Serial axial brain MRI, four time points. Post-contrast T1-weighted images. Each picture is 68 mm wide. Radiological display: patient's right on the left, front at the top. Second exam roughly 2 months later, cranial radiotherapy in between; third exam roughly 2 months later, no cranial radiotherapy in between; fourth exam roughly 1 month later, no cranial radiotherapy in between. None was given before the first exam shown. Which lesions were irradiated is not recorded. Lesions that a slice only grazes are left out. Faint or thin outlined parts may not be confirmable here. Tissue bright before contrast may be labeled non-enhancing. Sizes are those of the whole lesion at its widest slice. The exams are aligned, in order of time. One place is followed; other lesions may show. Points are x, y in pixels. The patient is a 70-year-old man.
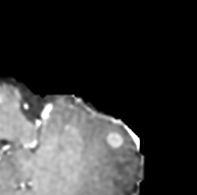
First exam: 7 × 6 mm, 0.10 mL, (114, 139).
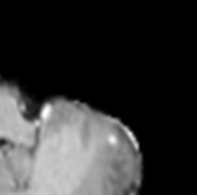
Second exam: 4 mm, 0.03 mL, (112, 139).
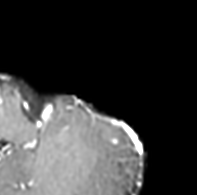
Third exam: 4 mm, 0.02 mL, (114, 140).
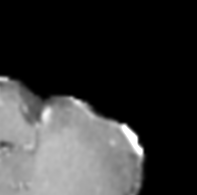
Fourth exam: 4 mm, 0.02 mL, faint, (111, 142).
Findings: A lesion in the left cerebellar hemisphere is followed. On the second exam, it is smaller: 4 mm, previously 7 mm. On the third exam, it measures 4 mm, previously 4 mm (volume 0.03 to 0.02 mL). On the fourth exam, it measures 4 mm against 4 mm before (volume 0.02 to 0.02 mL).
Impression: Smaller lesion in the left cerebellar hemisphere.